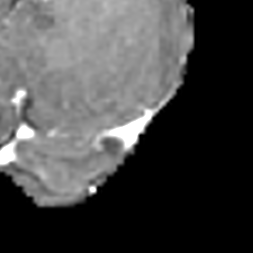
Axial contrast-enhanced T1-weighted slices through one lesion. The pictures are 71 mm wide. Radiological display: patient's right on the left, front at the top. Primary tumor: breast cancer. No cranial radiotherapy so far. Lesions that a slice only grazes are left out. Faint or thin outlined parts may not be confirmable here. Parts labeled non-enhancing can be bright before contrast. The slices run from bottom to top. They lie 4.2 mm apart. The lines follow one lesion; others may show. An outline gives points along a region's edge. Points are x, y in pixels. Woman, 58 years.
Slice 1: the lesion has no outline here.
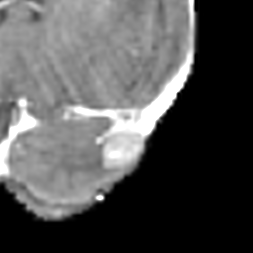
Slice 2: 16 × 13 mm, outline 117,112 133,118 142,131 139,161 126,169 110,169 104,163 104,147 97,141.
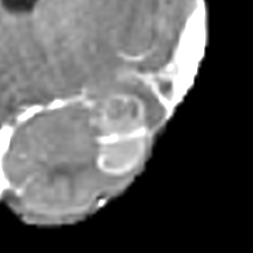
Slice 3: 23 × 22 mm, with a non-enhancing core, outline 115,94 130,94 142,103 149,128 149,151 131,174 99,171 96,129 88,127 80,134 76,126 80,120 85,126 87,112 97,116.
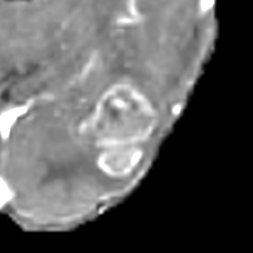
Slice 4: 29 × 24 mm, with a non-enhancing core, outline 117,77 133,77 159,118 159,128 142,149 139,168 126,179 110,179 99,168 87,137 74,143 74,125 88,116.
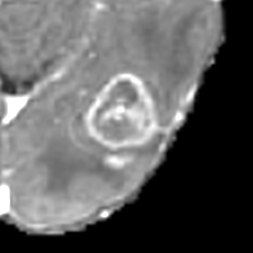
Slice 5: 27 × 22 mm, with a non-enhancing core, outline 115,74 142,78 159,120 159,133 136,147 132,163 123,169 104,161 104,149 92,144 82,128 82,112 92,95.
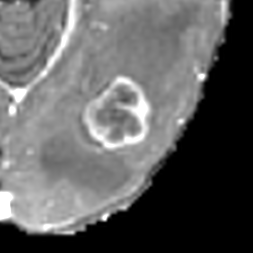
Slice 6: 22 × 20 mm, with a non-enhancing core, outline 121,74 139,82 149,100 149,136 111,153 92,141 81,110.
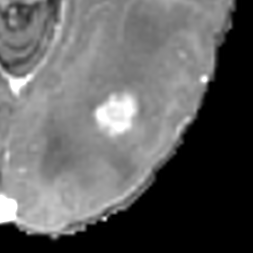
Slice 7: 15 × 13 mm, outline 109,92 133,92 139,100 139,116 134,120 132,133 111,142 92,123 92,110.
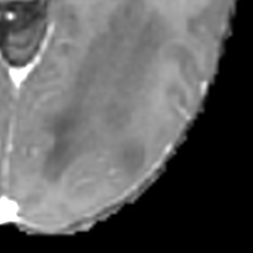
Slice 8: the lesion has no outline here.
There is an enhancing lesion near the tentorium on the left. Overall size: 29 × 24 mm axially, 26 mm craniocaudally; volume 6.8 mL. The non-enhancing core makes up 27% of its volume.